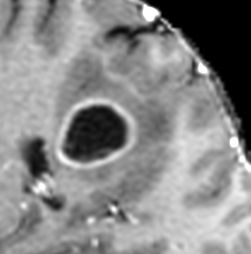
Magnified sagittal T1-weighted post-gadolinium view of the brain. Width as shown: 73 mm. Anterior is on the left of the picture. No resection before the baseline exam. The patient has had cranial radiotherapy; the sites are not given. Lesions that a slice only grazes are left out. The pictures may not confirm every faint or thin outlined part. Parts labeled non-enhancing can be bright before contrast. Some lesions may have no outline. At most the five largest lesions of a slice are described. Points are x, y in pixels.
Findings: In the right parieto-occipital region there is a largely non-enhancing metastasis, 26 × 21 mm. It is ring-enhancing. In the picture: (95, 132).
Impression: Largely non-enhancing metastasis in the right parieto-occipital region.